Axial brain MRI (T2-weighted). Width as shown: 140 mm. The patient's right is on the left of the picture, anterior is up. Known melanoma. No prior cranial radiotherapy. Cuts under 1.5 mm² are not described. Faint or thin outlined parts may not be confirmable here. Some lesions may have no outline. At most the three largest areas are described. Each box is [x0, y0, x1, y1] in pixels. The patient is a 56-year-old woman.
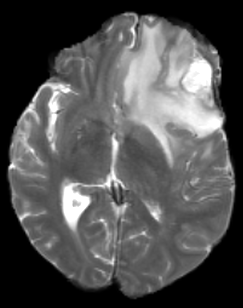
- Bright signal of 86 × 55 mm borders the surgical cavity in the left frontal lobe. Extent of the bright signal: box [117, 22, 218, 167].
- An area of bright signal 13 × 7 mm across, edema or treatment change, touches no outlined lesion on this slice. Extent of the bright signal: box [198, 140, 213, 161].